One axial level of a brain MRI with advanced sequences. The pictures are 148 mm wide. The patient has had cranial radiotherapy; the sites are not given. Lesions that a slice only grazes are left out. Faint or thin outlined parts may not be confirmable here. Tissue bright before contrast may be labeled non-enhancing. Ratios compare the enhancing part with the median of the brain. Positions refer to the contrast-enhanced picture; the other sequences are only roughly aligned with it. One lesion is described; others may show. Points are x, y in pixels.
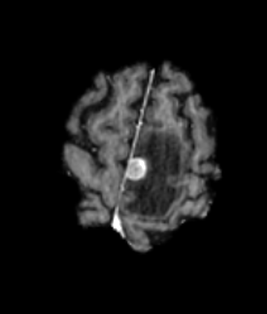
Contrast-enhanced T1-weighted image.
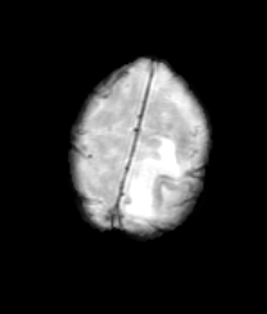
Susceptibility-weighted image.
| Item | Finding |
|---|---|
| Lesion | metastasis in the left frontal lobe, 15 × 12 mm; (138, 167) |
| Susceptibility | no marked signal loss |